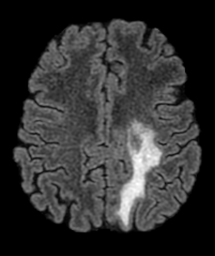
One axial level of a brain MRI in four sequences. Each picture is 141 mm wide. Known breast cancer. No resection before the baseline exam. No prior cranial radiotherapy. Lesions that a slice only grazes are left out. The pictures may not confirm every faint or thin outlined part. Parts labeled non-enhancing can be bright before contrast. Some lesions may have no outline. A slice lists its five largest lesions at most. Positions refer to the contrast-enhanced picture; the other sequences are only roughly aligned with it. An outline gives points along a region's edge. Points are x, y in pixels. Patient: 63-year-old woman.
T2 FLAIR image.
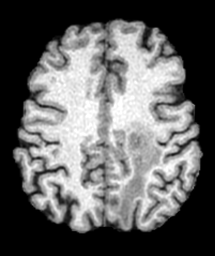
Pre-contrast T1-weighted image.
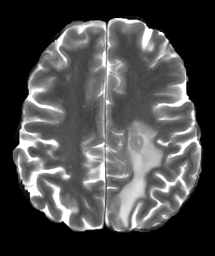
T2-weighted image.
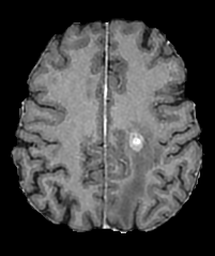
Contrast-enhanced T1-weighted image.
- In the left frontoparietal region there is an enhancing metastasis, 13 × 11 mm. Bright T2/FLAIR signal (edema) of 71 × 28 mm surrounds it. Position: outline 134,132 141,134 145,139 143,148 139,152 135,152 128,144 128,137.